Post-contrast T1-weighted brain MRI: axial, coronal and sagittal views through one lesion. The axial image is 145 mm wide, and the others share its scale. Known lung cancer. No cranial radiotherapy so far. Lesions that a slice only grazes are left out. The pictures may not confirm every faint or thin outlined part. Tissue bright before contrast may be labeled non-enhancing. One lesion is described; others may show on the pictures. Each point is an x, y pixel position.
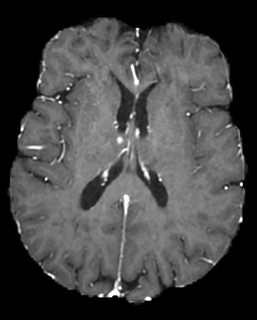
Axial: 6 × 5 mm, (119, 139).
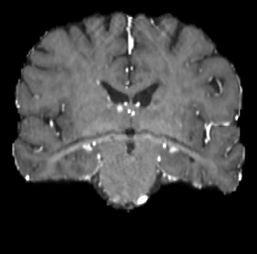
Coronal: 7 × 5 mm, (119, 107).
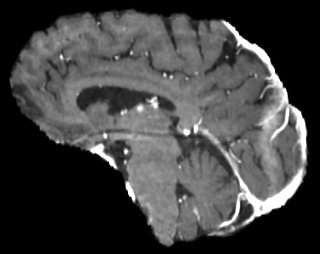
Sagittal: 7 × 6 mm, (140, 108).
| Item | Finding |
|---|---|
| Lesion | enhancing metastasis near the midline |
| Size | 6 × 5 mm axial, 6 mm high, 0.07 mL |